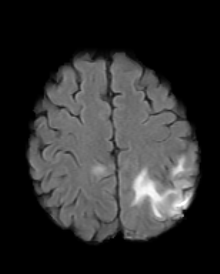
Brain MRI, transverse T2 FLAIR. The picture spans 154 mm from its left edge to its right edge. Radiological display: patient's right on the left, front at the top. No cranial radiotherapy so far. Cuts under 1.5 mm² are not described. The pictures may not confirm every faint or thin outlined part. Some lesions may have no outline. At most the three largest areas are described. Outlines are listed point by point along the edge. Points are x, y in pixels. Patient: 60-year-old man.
Bright signal of 51 × 41 mm borders the surgical cavity in the left parietal lobe. Extent of the bright signal: outline 181,155 185,155 185,165 193,166 194,171 180,178 181,180 188,180 191,183 191,187 184,183 181,184 181,191 173,201 174,207 180,214 160,220 154,217 147,200 140,205 131,205 135,194 134,180 143,168 147,168 151,179 162,187 172,187 174,184 171,180 171,167 177,164.